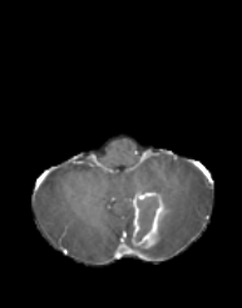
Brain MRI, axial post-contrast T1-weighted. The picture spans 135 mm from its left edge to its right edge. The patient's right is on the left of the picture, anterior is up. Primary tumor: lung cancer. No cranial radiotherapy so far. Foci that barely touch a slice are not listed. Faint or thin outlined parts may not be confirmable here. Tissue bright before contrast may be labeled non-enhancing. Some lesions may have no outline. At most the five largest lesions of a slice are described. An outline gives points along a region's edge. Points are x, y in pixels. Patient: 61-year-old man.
There is a surgical cavity in the left cerebellar hemisphere, 28 × 13 mm on this slice. Position: outline (147, 196) (156, 196) (158, 198) (159, 208) (154, 218) (153, 228) (145, 238) (137, 242) (137, 233) (140, 230) (140, 226) (138, 224) (138, 220) (140, 218) (138, 200) (142, 200). Enhancing tissue at the cavity margin, 32 mm long and up to 7 mm thick, lies in the left cerebellar hemisphere. Location in the picture: outline (148, 191) (162, 195) (164, 216) (158, 227) (158, 242) (151, 247) (136, 246) (132, 234) (135, 230) (133, 199) (137, 193), leaving out outline (147, 196) (155, 196) (158, 199) (159, 207) (155, 213) (153, 228) (140, 242) (137, 242) (137, 233) (141, 229) (141, 227) (138, 224) (138, 220) (141, 218) (141, 210) (138, 208) (138, 200) (141, 201).